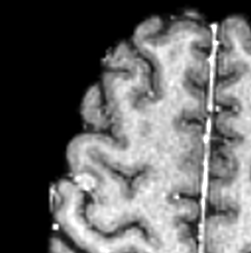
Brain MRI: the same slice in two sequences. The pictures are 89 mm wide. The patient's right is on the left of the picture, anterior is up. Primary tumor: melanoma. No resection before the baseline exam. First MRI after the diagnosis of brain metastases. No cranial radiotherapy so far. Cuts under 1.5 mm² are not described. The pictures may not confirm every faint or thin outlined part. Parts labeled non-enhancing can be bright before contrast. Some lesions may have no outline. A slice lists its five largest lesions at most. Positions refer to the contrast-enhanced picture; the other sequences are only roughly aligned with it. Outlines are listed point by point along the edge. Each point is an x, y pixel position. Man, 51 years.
Contrast-enhanced T1-weighted image.
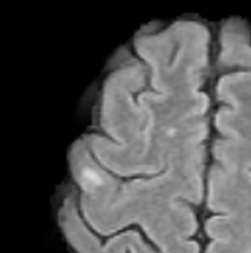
FLAIR image.
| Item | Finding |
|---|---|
| Lesion 1 | metastasis in the right frontal lobe, 9 × 7 mm, edema 8 × 3 mm beside it; outline 79,173 92,173 98,184 91,191 84,190 74,181 |